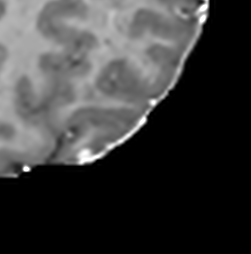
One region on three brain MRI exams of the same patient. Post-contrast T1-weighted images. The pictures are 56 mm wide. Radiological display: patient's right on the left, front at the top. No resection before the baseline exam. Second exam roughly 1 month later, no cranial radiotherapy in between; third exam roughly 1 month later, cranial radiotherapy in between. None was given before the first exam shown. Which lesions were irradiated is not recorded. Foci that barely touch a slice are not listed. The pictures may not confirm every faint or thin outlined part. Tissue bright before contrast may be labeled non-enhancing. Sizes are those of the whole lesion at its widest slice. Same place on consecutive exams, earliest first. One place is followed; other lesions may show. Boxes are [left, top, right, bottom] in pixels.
First exam: 4 mm, 0.02 mL, box [77, 149, 92, 159].
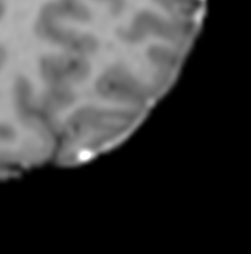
Second exam: 5 × 4 mm, 0.03 mL, box [77, 149, 99, 165].
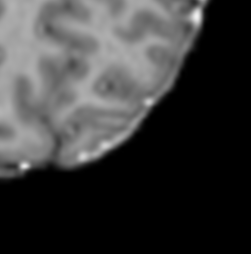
Third exam: 3 mm, 0.006 mL, box [77, 152, 90, 162].
{"lesion": "metastasis in the left parieto-occipital region", "second exam": "measures 5 mm against 4 mm before (volume 0.02 to 0.03 mL)", "third exam": "measures 3 mm, previously 5 mm (volume 0.03 to 0.006 mL)"}